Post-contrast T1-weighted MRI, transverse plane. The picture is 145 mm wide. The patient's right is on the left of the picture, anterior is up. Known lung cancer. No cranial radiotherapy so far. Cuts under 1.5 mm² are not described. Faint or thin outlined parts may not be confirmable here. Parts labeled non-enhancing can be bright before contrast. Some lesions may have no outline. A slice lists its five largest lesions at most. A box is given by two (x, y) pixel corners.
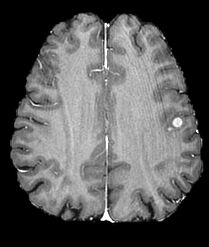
- There is a metastatic lesion in the left frontoparietal region, measuring 13 × 8 mm in two parts. Location in the picture: parts at box (167, 126)-(173, 132) and box (172, 118)-(183, 128).